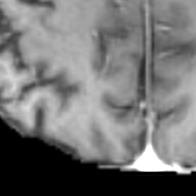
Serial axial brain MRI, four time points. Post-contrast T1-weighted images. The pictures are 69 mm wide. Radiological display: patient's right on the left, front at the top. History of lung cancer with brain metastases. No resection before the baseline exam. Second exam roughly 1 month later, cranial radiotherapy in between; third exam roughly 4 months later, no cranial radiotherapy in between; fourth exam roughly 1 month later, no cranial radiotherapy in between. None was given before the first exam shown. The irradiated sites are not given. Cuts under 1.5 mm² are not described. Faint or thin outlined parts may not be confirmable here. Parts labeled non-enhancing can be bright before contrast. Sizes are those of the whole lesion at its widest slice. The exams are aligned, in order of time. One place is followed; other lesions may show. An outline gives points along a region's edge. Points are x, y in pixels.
First exam: no lesion outlined at this place.
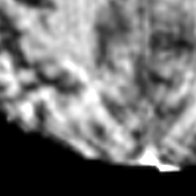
Second exam: no lesion outlined at this place.
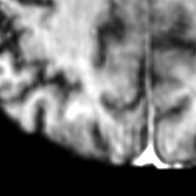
Third exam: no lesion outlined at this place.
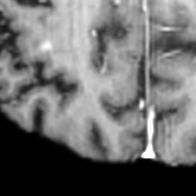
Fourth exam: 6 × 5 mm, 0.04 mL, outline 46,39 51,40 53,44 53,50 42,53 40,52 39,46.
{"lesion": "lesion in the right parietal lobe", "second exam": "has no outline yet", "third exam": "has no outline yet", "fourth exam": "was not there before and measures 6 mm"}